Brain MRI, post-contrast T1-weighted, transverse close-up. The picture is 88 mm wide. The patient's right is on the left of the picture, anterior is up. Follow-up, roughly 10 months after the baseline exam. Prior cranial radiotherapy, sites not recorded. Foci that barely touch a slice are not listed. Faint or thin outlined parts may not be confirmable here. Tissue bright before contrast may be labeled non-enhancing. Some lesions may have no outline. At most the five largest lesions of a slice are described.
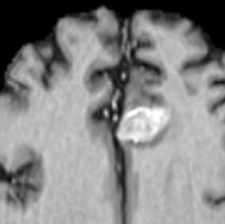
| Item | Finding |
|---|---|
| Lesion 1 | lesion in the left frontal lobe, 22 × 15 mm, with a part labeled non-enhancing |